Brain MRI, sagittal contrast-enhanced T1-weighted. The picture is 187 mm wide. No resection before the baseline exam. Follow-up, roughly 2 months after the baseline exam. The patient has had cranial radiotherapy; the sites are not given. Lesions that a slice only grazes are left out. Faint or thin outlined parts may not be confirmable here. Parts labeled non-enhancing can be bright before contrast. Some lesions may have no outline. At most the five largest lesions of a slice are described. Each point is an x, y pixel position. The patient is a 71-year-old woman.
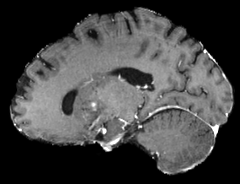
- There is a metastasis in the left deep gray matter, measuring 8 × 5 mm. Location in the picture: (93, 104).